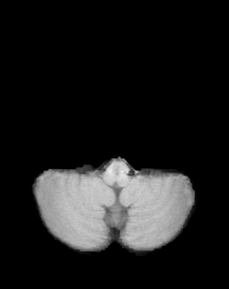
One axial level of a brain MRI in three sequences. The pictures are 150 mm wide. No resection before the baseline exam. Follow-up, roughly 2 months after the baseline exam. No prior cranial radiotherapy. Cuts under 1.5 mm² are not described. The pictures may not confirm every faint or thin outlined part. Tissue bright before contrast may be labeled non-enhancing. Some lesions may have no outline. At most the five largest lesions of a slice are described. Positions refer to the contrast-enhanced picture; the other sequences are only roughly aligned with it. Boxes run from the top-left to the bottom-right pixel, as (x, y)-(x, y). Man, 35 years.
Unenhanced T1-weighted image.
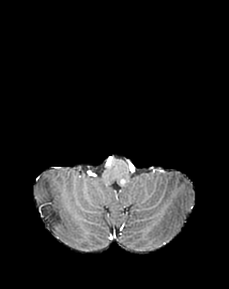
Contrast-enhanced T1-weighted image.
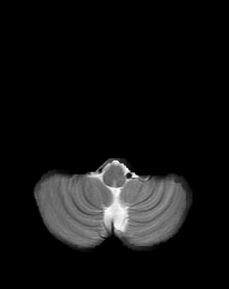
T2-weighted image.
- There is an enhancing lesion in the posterior fossa, near the midline, measuring 5 × 4 mm. In the picture: box (120, 179)-(126, 186).